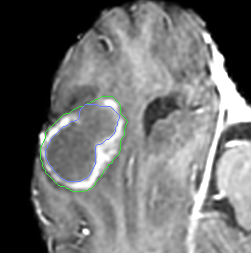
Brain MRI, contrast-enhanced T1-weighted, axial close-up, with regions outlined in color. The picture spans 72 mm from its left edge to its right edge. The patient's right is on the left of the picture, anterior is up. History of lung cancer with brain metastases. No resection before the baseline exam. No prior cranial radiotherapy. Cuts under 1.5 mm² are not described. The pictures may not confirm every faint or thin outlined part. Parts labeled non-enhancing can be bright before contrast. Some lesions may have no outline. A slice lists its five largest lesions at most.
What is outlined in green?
In the right temporal lobe there is a ring-enhancing lesion, 30 × 21 mm. It is ring-enhancing.
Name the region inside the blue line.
The non-enhancing core, 25 × 15 mm.